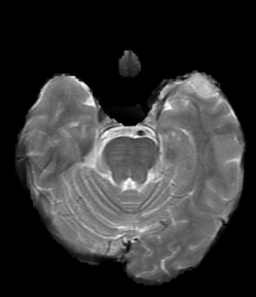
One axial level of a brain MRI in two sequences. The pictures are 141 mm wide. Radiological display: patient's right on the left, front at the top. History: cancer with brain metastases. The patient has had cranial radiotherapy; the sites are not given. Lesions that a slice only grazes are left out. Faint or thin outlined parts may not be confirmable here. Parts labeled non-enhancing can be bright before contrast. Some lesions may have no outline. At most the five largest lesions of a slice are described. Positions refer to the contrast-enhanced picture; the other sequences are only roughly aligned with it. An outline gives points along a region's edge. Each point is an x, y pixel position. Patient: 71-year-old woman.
T2-weighted image.
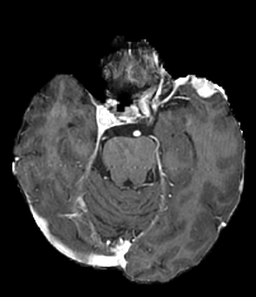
T1-weighted post-gadolinium image.
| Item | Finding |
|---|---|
| Lesions on this slice | 2 |
| Lesion 1 | sheet-like enhancing lesion over the right frontotemporal region, 24 × 13 mm; outline 114,103 117,103 118,113 122,113 126,107 137,107 137,116 133,119 119,118 117,120 118,123 113,127 101,128 96,122 97,108 112,105 |
| Lesion 2 | thin, surface-based enhancing metastasis over the left frontotemporal region, 31 mm from end to end in two parts; parts at outline 188,75 189,81 185,85 180,85 179,88 174,87 174,81 176,79 185,77 and outline 193,76 212,81 214,84 224,89 227,100 218,91 210,98 200,98 190,84 |